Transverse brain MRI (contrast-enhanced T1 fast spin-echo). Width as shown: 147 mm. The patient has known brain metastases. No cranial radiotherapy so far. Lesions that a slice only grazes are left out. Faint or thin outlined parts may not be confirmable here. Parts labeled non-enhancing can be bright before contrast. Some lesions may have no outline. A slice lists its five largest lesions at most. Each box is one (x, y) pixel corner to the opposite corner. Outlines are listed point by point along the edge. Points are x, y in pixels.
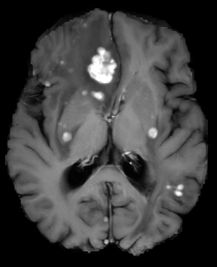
- Six lesions are outlined on this slice.
- In the right fronto-insular region there is an enhancing nodule, 4 mm. Location in the picture: box (46, 82) to (52, 87).
- Near the midline there is an enhancing lesion, 25 × 18 mm in two parts. Position: parts at outline 109,59 111,60 113,59 114,61 113,61 118,65 116,69 110,69 108,66 105,69 104,66 103,67 100,71 100,73 101,75 102,72 105,71 107,76 112,77 110,82 100,84 97,81 98,74 96,72 93,72 92,69 95,64 106,64 and outline 99,48 104,48 106,50 106,53 102,57 102,59 100,59 100,55 97,52.
- There is an enhancing metastasis in the right cerebral hemisphere, measuring 7 × 5 mm. Location in the picture: outline 96,92 101,92 103,94 103,100 99,100 95,97.
- In the left deep gray matter there is a metastasis, 7 × 6 mm. Location in the picture: outline 149,128 155,128 157,130 157,135 155,137 149,135.
- There is an enhancing metastasis in the left temporoparietal region, measuring 11 × 8 mm in two parts. In the picture: parts at box (177, 183) to (183, 189) and box (177, 190) to (180, 194).